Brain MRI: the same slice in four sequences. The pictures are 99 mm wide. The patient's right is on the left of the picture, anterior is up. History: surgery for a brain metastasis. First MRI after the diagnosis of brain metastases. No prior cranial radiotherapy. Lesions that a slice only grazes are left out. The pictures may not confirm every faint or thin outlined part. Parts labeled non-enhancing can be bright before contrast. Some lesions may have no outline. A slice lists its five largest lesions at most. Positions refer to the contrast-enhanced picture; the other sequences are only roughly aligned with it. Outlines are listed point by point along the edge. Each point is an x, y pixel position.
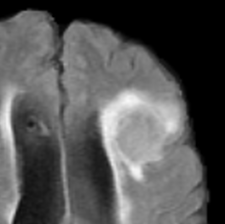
FLAIR image.
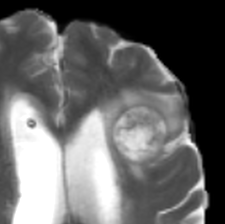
T2-weighted image.
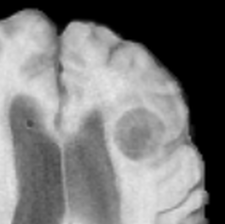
Pre-contrast T1-weighted image.
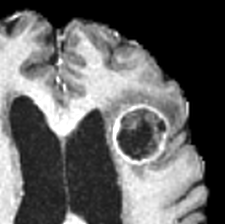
T1-weighted post-gadolinium image.
A ring-enhancing lesion in the left frontal lobe measures 28 × 26 mm. It is ring-enhancing. Surrounding edema measures 41 × 36 mm on this slice. In the picture: outline (135, 102) (159, 107) (172, 125) (166, 150) (139, 167) (116, 154) (110, 139) (115, 118).